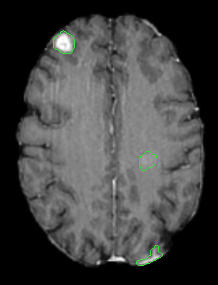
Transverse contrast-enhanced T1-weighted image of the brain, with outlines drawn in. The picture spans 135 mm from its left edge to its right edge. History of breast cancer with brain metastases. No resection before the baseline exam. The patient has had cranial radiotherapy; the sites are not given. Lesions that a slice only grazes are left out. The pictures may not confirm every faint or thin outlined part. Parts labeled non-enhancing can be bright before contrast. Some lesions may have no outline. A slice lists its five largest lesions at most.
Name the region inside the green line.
An enhancing metastasis in the right frontal lobe measures 14 × 13 mm. Over the left parieto-occipital region there is a plaque-like enhancing deposit, 17 mm long and up to 5 mm thick. A faint lesion, 12 × 9 mm, lies in the left frontoparietal region.